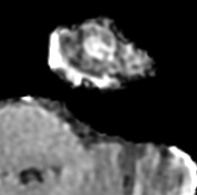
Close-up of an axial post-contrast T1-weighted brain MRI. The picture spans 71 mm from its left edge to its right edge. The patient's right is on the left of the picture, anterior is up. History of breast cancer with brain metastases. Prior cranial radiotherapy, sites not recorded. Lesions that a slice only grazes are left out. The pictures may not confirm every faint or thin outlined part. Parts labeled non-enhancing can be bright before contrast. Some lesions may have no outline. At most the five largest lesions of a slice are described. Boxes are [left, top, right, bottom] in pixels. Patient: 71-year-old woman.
Findings: An enhancing metastasis in the left temporal lobe measures 14 × 9 mm. In the picture: box [83, 34, 116, 64].
Impression: Enhancing metastasis in the left temporal lobe.